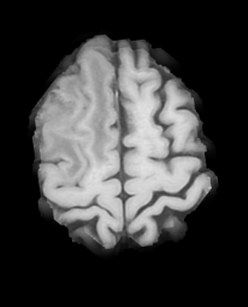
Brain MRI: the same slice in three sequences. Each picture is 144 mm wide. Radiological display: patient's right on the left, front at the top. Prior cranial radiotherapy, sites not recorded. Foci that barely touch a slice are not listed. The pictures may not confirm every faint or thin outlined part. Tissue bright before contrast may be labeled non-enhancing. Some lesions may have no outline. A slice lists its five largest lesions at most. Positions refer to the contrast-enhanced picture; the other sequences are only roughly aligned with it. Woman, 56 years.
Pre-contrast T1-weighted image.
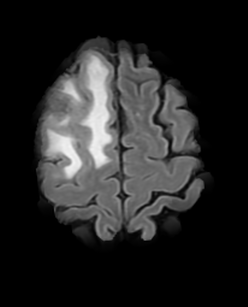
FLAIR image.
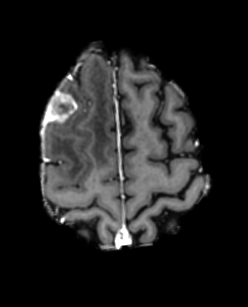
T1-weighted post-gadolinium image.
{"lesion 1": "enhancing mass in the right frontal lobe, 41 × 17 mm, non-enhancing center, edema 73 × 40 mm"}